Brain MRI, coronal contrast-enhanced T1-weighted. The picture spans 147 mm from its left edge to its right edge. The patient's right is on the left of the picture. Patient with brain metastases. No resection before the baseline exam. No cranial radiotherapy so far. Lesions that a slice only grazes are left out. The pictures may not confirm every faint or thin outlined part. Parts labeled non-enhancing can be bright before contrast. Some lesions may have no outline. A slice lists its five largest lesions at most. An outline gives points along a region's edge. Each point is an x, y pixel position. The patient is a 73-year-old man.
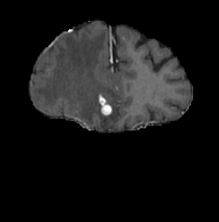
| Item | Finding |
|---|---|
| Lesion 1 | enhancing lesion near the midline, 14 × 8 mm; outline 99,96 106,99 106,103 112,107 111,114 104,115 102,113 101,109 103,107 99,102 |